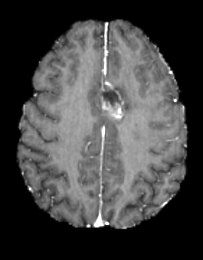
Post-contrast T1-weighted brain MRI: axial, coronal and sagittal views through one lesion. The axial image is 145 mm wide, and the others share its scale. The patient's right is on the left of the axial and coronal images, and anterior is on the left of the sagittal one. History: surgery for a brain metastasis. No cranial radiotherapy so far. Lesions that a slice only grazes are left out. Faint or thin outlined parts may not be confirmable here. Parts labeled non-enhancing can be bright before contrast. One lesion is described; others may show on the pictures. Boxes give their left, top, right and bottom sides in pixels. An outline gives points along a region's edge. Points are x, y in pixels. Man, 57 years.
Axial: 30 × 17 mm, box left=101, top=81, right=124, bottom=120.
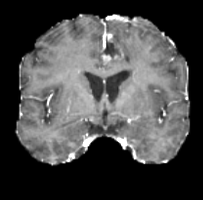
Coronal: 23 mm long and up to 5 mm thick, outline (106, 33) (112, 33) (115, 41) (122, 47) (124, 51) (124, 58) (122, 60) (113, 60) (107, 64) (103, 63) (101, 52) (102, 49) (105, 49) (105, 54) (107, 56) (111, 55) (113, 57) (115, 55) (120, 54) (114, 44) (107, 41).
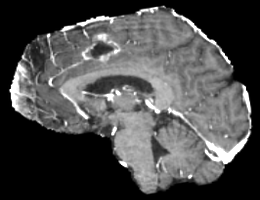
Sagittal: 28 mm long and up to 6 mm thick, outline (99, 33) (107, 34) (112, 40) (117, 43) (120, 47) (120, 53) (115, 56) (112, 56) (105, 63) (93, 62) (91, 60) (89, 62) (85, 62) (84, 59) (82, 58) (81, 53) (86, 47) (90, 46) (93, 43) (96, 43) (95, 47) (86, 54) (96, 60) (99, 56) (106, 55) (115, 48) (115, 47) (111, 44) (104, 43) (101, 40) (96, 40) (98, 37).
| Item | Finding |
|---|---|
| Lesion | enhancement along the surgical cavity in the left cerebral hemisphere |
| Size | 30 mm in the axial plane and 22 mm in height, 2.2 mL |